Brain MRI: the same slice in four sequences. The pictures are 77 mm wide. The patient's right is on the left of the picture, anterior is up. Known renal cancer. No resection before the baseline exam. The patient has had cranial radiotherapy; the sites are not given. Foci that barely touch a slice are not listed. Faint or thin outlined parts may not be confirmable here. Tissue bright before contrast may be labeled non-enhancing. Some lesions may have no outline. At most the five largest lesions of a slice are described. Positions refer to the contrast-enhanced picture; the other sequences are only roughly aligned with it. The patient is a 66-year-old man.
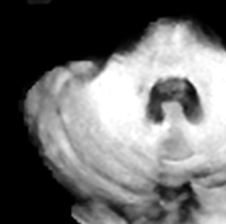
Pre-contrast T1-weighted image.
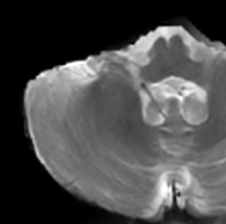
T2-weighted image.
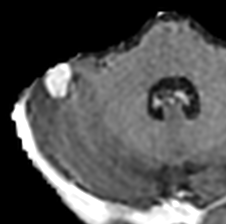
Contrast-enhanced T1-weighted image.
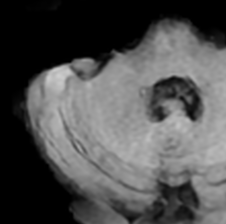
T2 FLAIR image.
Findings: An enhancing lesion in the right cerebellar hemisphere measures 13 × 10 mm.
Impression: Metastatic lesion in the right cerebellar hemisphere.